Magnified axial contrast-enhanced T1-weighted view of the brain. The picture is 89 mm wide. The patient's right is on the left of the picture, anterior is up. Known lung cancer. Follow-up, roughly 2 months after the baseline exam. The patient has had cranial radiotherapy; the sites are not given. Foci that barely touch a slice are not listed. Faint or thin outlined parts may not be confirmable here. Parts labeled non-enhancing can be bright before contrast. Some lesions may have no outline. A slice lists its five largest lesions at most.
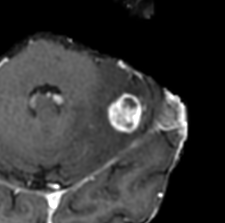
There is a metastasis in the left posterior fossa, measuring 17 × 15 mm. It is partly non-enhancing.